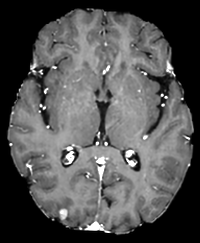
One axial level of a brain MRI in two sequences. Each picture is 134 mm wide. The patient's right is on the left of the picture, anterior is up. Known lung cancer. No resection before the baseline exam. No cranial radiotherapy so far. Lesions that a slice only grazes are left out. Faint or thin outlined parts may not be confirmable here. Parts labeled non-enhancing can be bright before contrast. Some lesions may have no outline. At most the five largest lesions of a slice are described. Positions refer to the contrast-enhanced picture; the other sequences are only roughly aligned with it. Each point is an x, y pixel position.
Contrast-enhanced T1-weighted image.
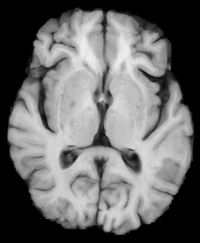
Pre-contrast T1-weighted image.
In the right parieto-occipital region there is an enhancing metastasis, 9 × 7 mm. Location in the picture: (63, 212).